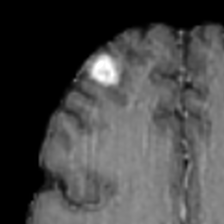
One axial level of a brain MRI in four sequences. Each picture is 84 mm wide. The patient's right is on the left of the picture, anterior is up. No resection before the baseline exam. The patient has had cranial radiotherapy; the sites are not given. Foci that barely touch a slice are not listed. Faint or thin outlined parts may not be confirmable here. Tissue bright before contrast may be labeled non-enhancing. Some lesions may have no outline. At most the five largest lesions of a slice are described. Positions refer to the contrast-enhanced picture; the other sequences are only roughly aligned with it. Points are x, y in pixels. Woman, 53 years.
Post-contrast T1-weighted image.
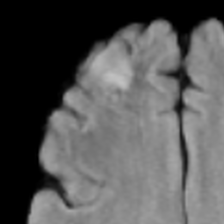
FLAIR image.
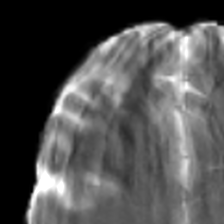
T2-weighted image.
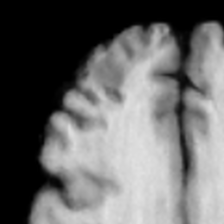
Pre-contrast T1-weighted image.
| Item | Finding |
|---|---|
| Lesion 1 | enhancing lesion in the right frontal lobe, 14 × 13 mm, edema 13 × 8 mm beside it; (105, 69) |